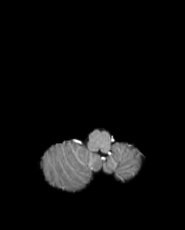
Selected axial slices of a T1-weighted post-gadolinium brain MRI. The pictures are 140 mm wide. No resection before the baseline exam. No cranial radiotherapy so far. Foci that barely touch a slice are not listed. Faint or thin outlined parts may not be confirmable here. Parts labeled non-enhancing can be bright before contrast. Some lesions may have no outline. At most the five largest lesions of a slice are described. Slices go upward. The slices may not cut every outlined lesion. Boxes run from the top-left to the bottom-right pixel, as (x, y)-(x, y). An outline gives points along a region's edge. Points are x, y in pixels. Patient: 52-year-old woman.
Slice 1: No lesion marked on this slice.
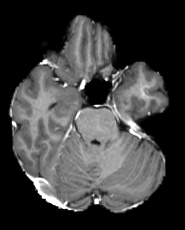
Slice 2: No metastasis is outlined at this level.
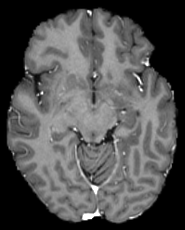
Slice 3: No lesion marked on this slice.
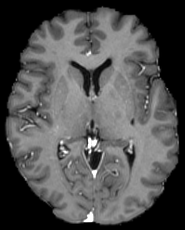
Slice 4: No metastasis recorded here.
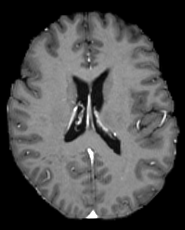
Slice 5: No metastasis recorded here.
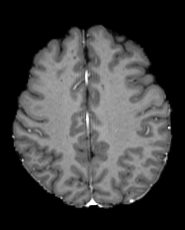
Slice 6: Enhancing lesion in the left parieto-occipital region, 5 mm, (130, 200).
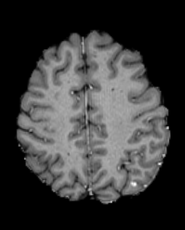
Slice 7: Metastasis in the left parieto-occipital region, 6 × 5 mm, (133, 184).
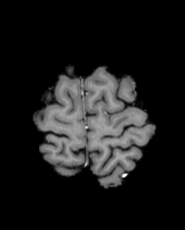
Slice 8: Lesion in the left frontal lobe, 2 mm, (104, 112).
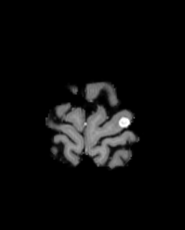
Slice 9: Enhancing metastasis in the left frontoparietal region, 10 × 8 mm, (124, 122).
Findings: Number of metastases: four; total tumor volume 0.43 mL. The largest by volume, 10 × 8 mm, is in the left frontoparietal region.
Impression: Multiple brain metastases.